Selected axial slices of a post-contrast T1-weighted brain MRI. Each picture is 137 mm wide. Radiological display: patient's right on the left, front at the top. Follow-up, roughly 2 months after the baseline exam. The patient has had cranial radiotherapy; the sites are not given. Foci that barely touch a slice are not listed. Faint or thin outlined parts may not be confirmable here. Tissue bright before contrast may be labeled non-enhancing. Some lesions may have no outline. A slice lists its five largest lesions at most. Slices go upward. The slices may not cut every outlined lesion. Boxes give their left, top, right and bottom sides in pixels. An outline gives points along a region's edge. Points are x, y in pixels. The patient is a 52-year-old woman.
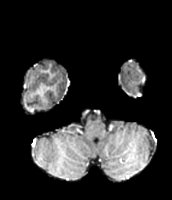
Slice 1: Metastasis at the surface of the left temporal region, 3 mm.
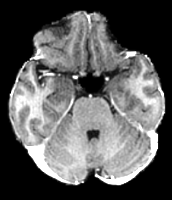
Slice 2: No metastasis recorded here.
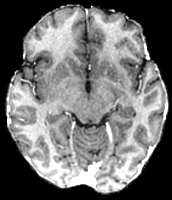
Slice 3: Lesion near the tentorium on the right, 5 × 4 mm, outline (69, 168) (70, 173) (66, 174) (65, 170).
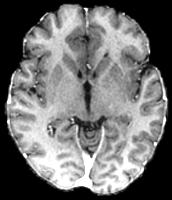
Slice 4: No metastasis is outlined at this level.
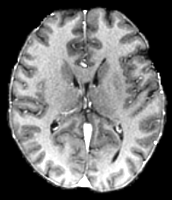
Slice 5: Enhancing metastasis in the right temporoparietal region, 4 mm.
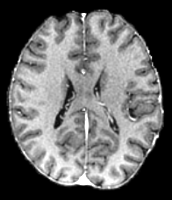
Slice 6: No metastasis recorded here.
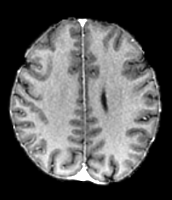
Slice 7: No metastasis recorded here.
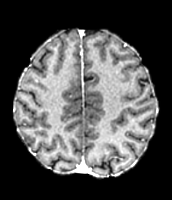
Slice 8: Metastasis in the right frontal lobe, 4 mm.
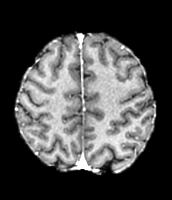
Slice 9: Poorly enhancing lesion in the left frontal lobe, 4 mm, box left=125, top=79, right=129, bottom=83.
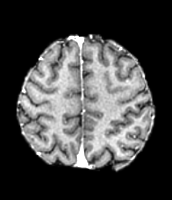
Slice 10: Faint lesion in the left frontoparietal region, 3 mm, box left=111, top=117, right=115, bottom=120; metastasis in the left frontal lobe, 2 mm.
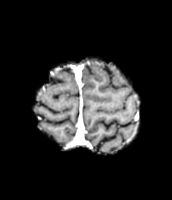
Slice 11: No metastasis recorded here.
{"metastases": "6, total 0.13 mL", "largest by volume": "5 × 4 mm near the tentorium on the right"}